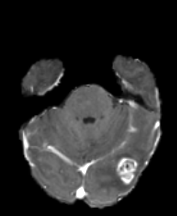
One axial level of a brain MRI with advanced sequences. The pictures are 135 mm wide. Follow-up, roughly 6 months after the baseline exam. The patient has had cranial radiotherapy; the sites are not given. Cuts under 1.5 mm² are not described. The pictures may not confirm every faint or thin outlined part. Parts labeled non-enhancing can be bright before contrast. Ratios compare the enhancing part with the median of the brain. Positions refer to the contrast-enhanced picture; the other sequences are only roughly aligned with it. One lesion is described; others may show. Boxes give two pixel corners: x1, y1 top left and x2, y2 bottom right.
Contrast-enhanced T1-weighted image.
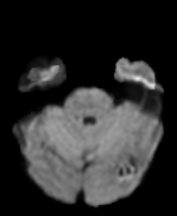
Diffusion-weighted image.
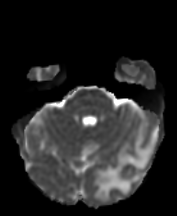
ADC map.
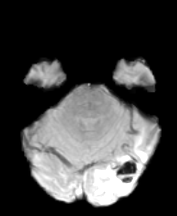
Susceptibility-weighted image.
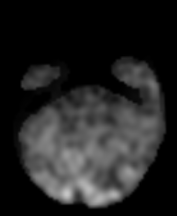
ASL perfusion image.
Findings: There is an enhancing lesion near the tentorium on the left, measuring 23 × 17 mm. It has a non-enhancing center. Position: box x1=117 y1=157 x2=138 y2=186. The ADC of the enhancing part is about 1.6 times that of brain. The ASL signal of the enhancing part is about 1.1 times that of brain.